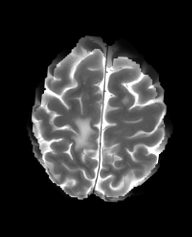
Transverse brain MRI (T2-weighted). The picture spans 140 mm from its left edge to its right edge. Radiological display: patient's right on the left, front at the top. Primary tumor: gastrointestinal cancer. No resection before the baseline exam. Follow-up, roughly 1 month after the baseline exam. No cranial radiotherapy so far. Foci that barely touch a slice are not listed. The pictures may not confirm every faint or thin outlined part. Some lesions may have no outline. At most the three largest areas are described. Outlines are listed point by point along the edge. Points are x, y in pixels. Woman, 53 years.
An area of bright signal 25 × 20 mm across, in keeping with edema, touches no outlined lesion on this slice. Extent of the bright signal: outline (77, 117) (88, 117) (90, 119) (95, 129) (95, 145) (93, 148) (75, 148) (71, 135) (76, 129) (75, 118). Edema of 6 × 6 mm is seen at this level, with no outlined lesion in it. Extent of the bright signal: outline (126, 94) (131, 96) (131, 100) (128, 102) (123, 100) (123, 96).